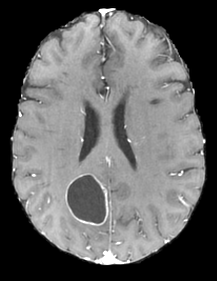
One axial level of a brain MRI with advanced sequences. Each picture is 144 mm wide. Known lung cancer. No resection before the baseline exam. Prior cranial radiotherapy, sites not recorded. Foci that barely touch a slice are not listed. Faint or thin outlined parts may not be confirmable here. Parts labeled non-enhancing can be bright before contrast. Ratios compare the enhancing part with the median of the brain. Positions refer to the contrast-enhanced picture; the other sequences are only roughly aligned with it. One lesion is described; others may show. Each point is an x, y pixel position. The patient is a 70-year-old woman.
T1-weighted post-gadolinium image.
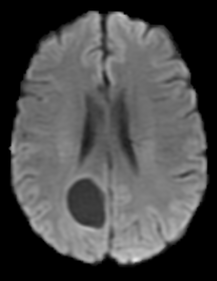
Diffusion-weighted image.
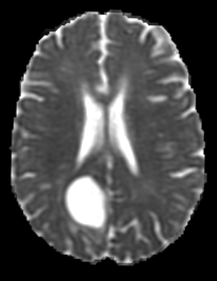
ADC map.
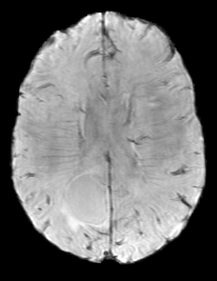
Susceptibility-weighted image.
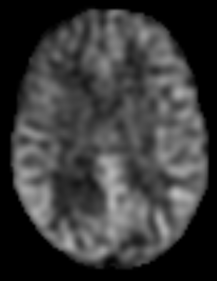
ASL perfusion image.
Findings: There is a ring-enhancing metastasis in the right parieto-occipital region, measuring 38 × 30 mm. It enhances as a rim around a non-enhancing center. Position: (86, 197). There is no marked susceptibility signal loss in it.